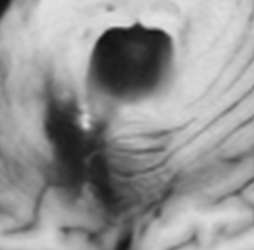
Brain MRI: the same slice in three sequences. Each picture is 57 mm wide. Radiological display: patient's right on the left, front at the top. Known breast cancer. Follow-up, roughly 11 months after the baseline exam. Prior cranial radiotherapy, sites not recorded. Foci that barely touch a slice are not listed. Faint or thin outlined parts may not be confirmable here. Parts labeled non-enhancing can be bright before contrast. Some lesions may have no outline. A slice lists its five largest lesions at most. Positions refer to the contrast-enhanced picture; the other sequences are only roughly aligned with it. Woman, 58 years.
Unenhanced T1-weighted image.
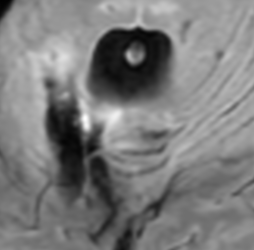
FLAIR image.
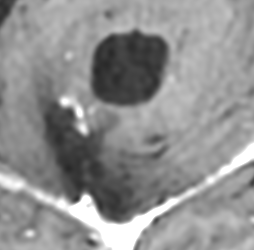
T1-weighted post-gadolinium image.
Findings: Postoperative cavity in the right posterior fossa, 33 × 21 mm. T2/FLAIR-bright signal of 25 × 14 mm, edema or treatment change, borders it. Enhancement along the surgical cavity, 5 mm, lies in the right cerebellar hemisphere. The bright signal around the cavity reaches it.
Impression: Enhancement along the surgical cavity in the right cerebellar hemisphere.